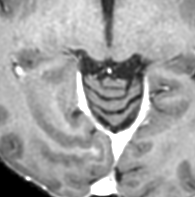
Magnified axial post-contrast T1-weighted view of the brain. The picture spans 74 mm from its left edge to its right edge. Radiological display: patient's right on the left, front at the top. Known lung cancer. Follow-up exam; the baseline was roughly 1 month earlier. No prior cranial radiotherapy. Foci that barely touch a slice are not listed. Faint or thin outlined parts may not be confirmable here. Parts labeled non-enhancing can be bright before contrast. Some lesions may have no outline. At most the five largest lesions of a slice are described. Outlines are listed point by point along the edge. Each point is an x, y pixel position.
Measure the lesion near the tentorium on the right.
About 5 × 4 mm.
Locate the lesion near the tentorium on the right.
Outline 92,147 101,150 98,156 88,152 88,149.
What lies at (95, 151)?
An enhancing metastasis, 5 × 4 mm, lies near the tentorium on the right.